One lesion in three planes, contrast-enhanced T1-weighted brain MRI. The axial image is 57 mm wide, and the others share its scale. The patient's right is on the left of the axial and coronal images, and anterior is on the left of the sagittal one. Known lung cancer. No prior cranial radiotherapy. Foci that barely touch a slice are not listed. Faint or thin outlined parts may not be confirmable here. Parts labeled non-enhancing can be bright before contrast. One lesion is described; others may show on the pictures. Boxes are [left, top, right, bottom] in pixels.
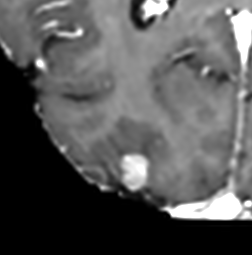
Axial: 10 × 7 mm, box [121, 152, 152, 193].
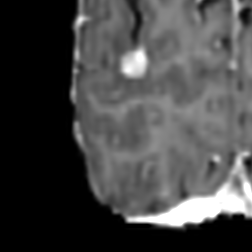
Coronal: 8 × 7 mm, box [118, 48, 151, 79].
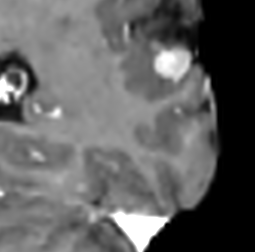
Sagittal: 10 × 9 mm, box [152, 48, 193, 79].
There is an enhancing nodule in the right parieto-occipital region. It measures 10 × 7 mm in the axial plane and 7 mm in total height, with a volume of 0.26 mL.